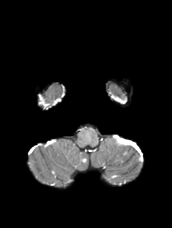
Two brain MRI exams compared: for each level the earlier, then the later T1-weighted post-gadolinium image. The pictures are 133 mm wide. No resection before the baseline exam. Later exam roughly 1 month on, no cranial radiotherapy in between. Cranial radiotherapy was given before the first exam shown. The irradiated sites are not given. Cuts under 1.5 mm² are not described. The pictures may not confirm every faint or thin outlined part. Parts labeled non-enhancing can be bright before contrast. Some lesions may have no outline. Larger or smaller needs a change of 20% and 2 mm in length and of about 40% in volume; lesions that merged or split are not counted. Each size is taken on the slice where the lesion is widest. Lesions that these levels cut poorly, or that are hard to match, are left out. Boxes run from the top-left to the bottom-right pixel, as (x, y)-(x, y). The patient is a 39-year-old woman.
Level 1, earlier: lesion in the left cerebellar hemisphere, 5 mm, parts at box (123, 151)-(127, 155) and box (121, 161)-(123, 163); lesion in the cerebellum near the midline, 4 mm, box (82, 158)-(87, 163); lesion in the left cerebellar hemisphere, 5 mm, box (111, 175)-(117, 178); lesion in the right cerebellar hemisphere, 4 mm, box (51, 171)-(54, 175).
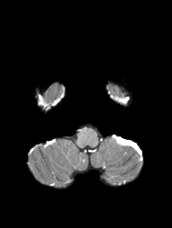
Level 1, later: the lesion in the left cerebellar hemisphere has a volume of 0.04 mL, previously 0.07 mL, box (123, 152)-(127, 155); the lesion in the cerebellum near the midline has a volume of 0.01 mL, previously 0.06 mL, box (82, 159)-(85, 162); the lesion in the left cerebellar hemisphere has no outline now; it measured 5 mm; the lesion in the right cerebellar hemisphere has a volume of 0.02 mL, previously 0.03 mL, box (52, 172)-(54, 174).
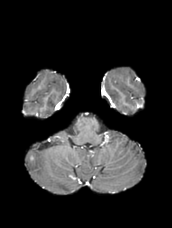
Level 2, earlier: lesion in the right cerebellar hemisphere, 5 mm, box (30, 155)-(34, 161).
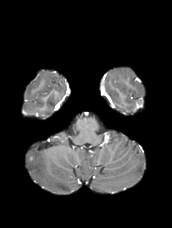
Level 2, later: the lesion in the right cerebellar hemisphere measures 5 mm against 5 mm before (volume 0.04 to 0.03 mL), box (30, 156)-(33, 161).
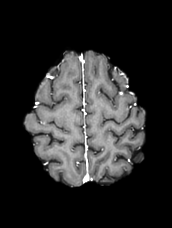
Level 3, earlier: lesion in the right frontoparietal region, 4 mm, box (43, 121)-(46, 125); lesion in the left frontal lobe, 4 mm, box (118, 92)-(124, 96); lesion in the left frontal lobe, 2 mm, faint, box (126, 108)-(128, 110).
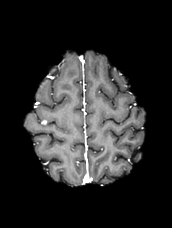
Level 3, later: the lesion in the right frontoparietal region has a volume of 0.07 mL, previously 0.02 mL, box (42, 120)-(48, 125); the lesion in the left frontal lobe is no longer outlined (previously 4 mm); the lesion in the left frontal lobe measures 2 mm against 2 mm before (volume 0.006 to 0.003 mL), box (126, 108)-(128, 110).
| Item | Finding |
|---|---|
| Changes | two no longer outlined |